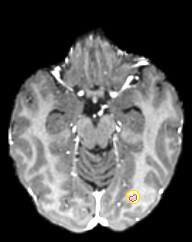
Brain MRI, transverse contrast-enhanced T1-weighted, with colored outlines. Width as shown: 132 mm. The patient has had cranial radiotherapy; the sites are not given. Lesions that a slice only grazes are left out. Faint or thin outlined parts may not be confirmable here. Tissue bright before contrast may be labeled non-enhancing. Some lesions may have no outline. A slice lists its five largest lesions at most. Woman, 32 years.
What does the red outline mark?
The non-enhancing core, 5 × 4 mm.
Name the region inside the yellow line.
There is an enhancing lesion near the tentorium on the left, measuring 9 × 9 mm in two parts. Its center does not enhance.